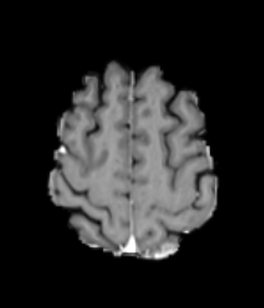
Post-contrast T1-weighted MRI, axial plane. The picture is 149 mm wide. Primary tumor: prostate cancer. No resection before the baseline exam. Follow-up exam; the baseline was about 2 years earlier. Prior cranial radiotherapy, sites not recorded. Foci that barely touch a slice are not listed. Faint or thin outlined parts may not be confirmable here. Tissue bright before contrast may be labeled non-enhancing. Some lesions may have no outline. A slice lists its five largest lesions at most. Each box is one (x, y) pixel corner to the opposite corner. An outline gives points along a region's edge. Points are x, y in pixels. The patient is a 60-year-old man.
- Over the right frontoparietal region there is a sheet-like enhancing lesion, 28 mm from end to end in two parts. Its enhancement is faint at this level. In the picture: parts at box (48, 169) to (56, 202) and box (53, 152) to (58, 161).
- A thin, surface-based enhancing metastasis over the right frontal region measures 14 mm long and up to 3 mm thick. Its enhancement is faint at this level. Position: box (57, 114) to (64, 139).
- There is a plaque-like enhancing deposit over the left cerebral hemisphere, measuring 16 mm long and up to 6 mm thick. In the picture: box (153, 244) to (178, 260).
- Over the left frontoparietal region there is a plaque-like enhancing deposit, 24 mm long and up to 3 mm thick. Its enhancement is faint at this level. Position: outline 215,189 218,190 218,207 215,209 214,215 213,215 211,218 209,219 201,228 199,228 198,227 198,223 199,223 202,219 205,217 205,215 208,211 209,211 211,208 214,206 214,201 215,200.
- A thin, surface-based enhancing metastasis, 15 mm long and up to 5 mm thick, lies over the left frontoparietal region. Location in the picture: box (203, 145) to (214, 170).